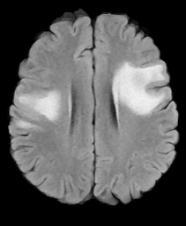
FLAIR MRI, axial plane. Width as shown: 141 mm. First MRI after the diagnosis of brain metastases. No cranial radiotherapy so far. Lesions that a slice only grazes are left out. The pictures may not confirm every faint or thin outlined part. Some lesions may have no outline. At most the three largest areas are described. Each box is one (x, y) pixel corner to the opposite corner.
Edema of 46 × 43 mm surrounds an 8 × 6 mm lesion in the left frontal lobe. Extent of the bright signal: box (112, 62) to (165, 115). Bright signal of 34 × 26 mm, in keeping with edema, lies around a 15 × 11 mm lesion in the right frontoparietal region. Extent of the bright signal: box (18, 91) to (60, 120). A further patch of bright signal, 15 × 7 mm, borders the same lesion. Extent of the bright signal: box (18, 119) to (36, 129).